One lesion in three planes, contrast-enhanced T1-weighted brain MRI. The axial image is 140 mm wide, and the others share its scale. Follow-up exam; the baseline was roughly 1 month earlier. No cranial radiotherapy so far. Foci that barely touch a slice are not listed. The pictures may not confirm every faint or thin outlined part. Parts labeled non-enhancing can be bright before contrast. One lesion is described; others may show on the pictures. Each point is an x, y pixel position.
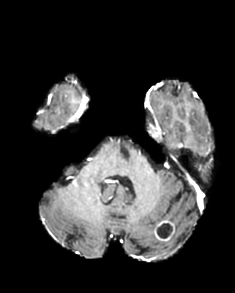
Axial: 15 × 12 mm, (164, 230).
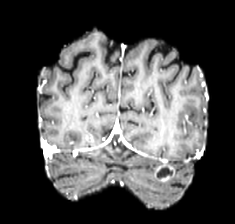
Coronal: 13 × 11 mm, (164, 172).
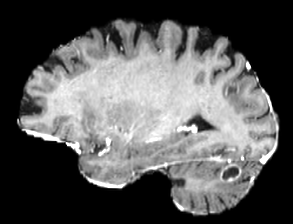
Sagittal: 15 × 11 mm, (232, 172).
- The images show a ring-enhancing metastasis in the left cerebellar hemisphere.
- It measures 15 × 12 mm in the axial plane and 11 mm in total height, with a volume of 1.0 mL.
- The non-enhancing core makes up 33% of its volume.